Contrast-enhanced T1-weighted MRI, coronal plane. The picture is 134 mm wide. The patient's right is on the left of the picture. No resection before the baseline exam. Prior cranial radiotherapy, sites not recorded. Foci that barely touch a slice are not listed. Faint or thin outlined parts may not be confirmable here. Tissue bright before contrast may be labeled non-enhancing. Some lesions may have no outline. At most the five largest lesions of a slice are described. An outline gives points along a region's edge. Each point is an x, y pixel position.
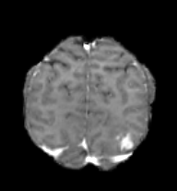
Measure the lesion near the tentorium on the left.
About 16 × 14 mm.
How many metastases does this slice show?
One: 16 × 14 mm near the tentorium on the left.
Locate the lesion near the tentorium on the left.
Outline 127,133 131,133 134,138 132,138 134,139 134,147 132,149 121,149 120,146 115,147 114,143 115,137 118,134 118,144 119,145 121,140 120,134 122,134 121,135 122,136 125,136.